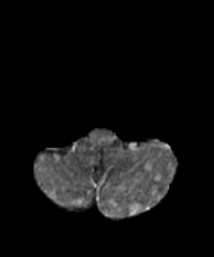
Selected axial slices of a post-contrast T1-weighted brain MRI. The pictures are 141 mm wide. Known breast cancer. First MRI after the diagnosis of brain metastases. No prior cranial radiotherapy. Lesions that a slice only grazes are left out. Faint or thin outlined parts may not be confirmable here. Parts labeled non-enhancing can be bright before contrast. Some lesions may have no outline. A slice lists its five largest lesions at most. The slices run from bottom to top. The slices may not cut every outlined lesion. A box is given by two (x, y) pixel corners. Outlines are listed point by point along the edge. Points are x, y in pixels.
Slice 1: Enhancing metastasis in the right cerebellar hemisphere, 8 × 5 mm, outline (77, 199) (82, 199) (81, 206) (78, 206) (77, 204) (76, 205) (70, 204) (71, 201) (76, 201); metastasis in the left cerebellar hemisphere, 11 × 5 mm in two parts, parts at outline (110, 198) (114, 198) (114, 201) (117, 203) (116, 207) (109, 205) and outline (117, 209) (120, 209) (120, 212) (117, 212); faint lesion in the left cerebellar hemisphere, 18 × 14 mm in four parts, largest parts at outline (130, 187) (132, 187) (131, 194) (129, 194) (128, 196) (125, 196) (125, 194) (127, 194) (128, 193) (128, 191) (130, 189) and outline (137, 173) (141, 173) (142, 175) (143, 174) (143, 178) (141, 183) (134, 184) (134, 181) (132, 180) (132, 177) (134, 177) (135, 174) and outline (135, 189) (142, 189) (142, 191) (134, 194); enhancing mass in the left cerebellar hemisphere, 10 × 8 mm, outline (131, 205) (141, 205) (142, 207) (141, 212) (137, 215) (130, 216); poorly enhancing lesion in the left cerebellar hemisphere, 6 × 6 mm, outline (146, 162) (152, 163) (152, 170) (150, 171) (145, 170) (14 outlined lesions in all).
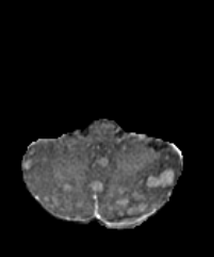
Slice 2: Enhancing nodule in the right cerebellar hemisphere, 7 × 5 mm, outline (28, 160) (31, 160) (31, 167) (27, 170) (24, 169) (23, 164); enhancing nodule in the cerebellum near the midline, 10 × 8 mm, outline (96, 180) (103, 184) (102, 192) (92, 191) (90, 186) (91, 182); enhancing lesion in the cerebellum near the midline, 9 × 5 mm, outline (100, 159) (107, 159) (109, 160) (109, 163) (107, 164) (107, 166) (100, 166) (99, 163) (96, 162) (96, 160); poorly enhancing lesion in the left cerebellar hemisphere, 23 × 17 mm in five parts, largest parts at outline (121, 198) (130, 199) (130, 202) (126, 207) (116, 204) (116, 201) and outline (141, 202) (148, 205) (148, 209) (144, 210) (143, 212) (128, 213) (128, 209) (130, 207) (137, 207) and outline (134, 192) (138, 192) (140, 195) (143, 195) (143, 198) (141, 199) (135, 198) (134, 196) (132, 196); enhancing mass in the left cerebellar hemisphere, 26 × 12 mm in two parts, parts at outline (139, 180) (143, 180) (143, 183) (139, 184) (138, 183) and outline (165, 169) (173, 169) (176, 173) (174, 183) (171, 186) (166, 188) (149, 188) (146, 186) (146, 178) (149, 176) (157, 176) (11 outlined lesions in all).
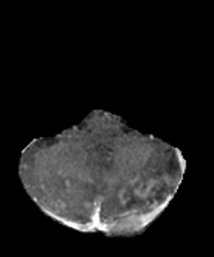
Slice 3: Faint lesion in the right cerebellar hemisphere, 5 × 4 mm, outline (24, 163) (28, 163) (29, 167) (27, 171) (24, 170) (23, 167); faint lesion in the right cerebellar hemisphere, 9 × 4 mm, outline (66, 180) (70, 183) (70, 194) (67, 194) (66, 190) (67, 188); lesion in the right medial cerebellum, 6 × 5 mm, outline (85, 201) (92, 203) (90, 209) (84, 206); lesion in the left cerebellar hemisphere, 12 × 8 mm, outline (120, 189) (127, 189) (124, 195) (124, 198) (129, 198) (124, 206) (121, 205) (120, 199) (117, 198); poorly enhancing lesion in the left cerebellar hemisphere, 33 × 15 mm in two parts, parts at outline (134, 177) (139, 178) (135, 183) (133, 187) (128, 184) (128, 180) (131, 180) and outline (164, 174) (173, 178) (173, 181) (171, 182) (172, 183) (178, 180) (175, 187) (170, 187) (162, 180) (161, 180) (160, 191) (157, 191) (155, 188) (152, 189) (153, 191) (156, 191) (155, 195) (149, 194) (146, 199) (142, 199) (134, 194) (134, 189) (137, 188) (139, 184) (143, 184) (141, 191) (142, 194) (145, 190) (146, 181) (149, 178) (157, 178) (158, 180) (159, 180) (160, 177) (eight outlined lesions in all).
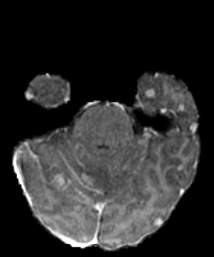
Slice 4: Enhancing lesion in the right posterior fossa, 42 × 26 mm in four parts, largest parts at outline (56, 174) (64, 174) (66, 180) (70, 180) (71, 184) (67, 188) (58, 189) (52, 181) and outline (58, 151) (62, 152) (63, 155) (66, 157) (68, 165) (71, 166) (76, 174) (78, 174) (78, 177) (80, 178) (82, 174) (87, 174) (91, 176) (93, 178) (93, 186) (91, 187) (103, 192) (103, 196) (96, 194) (95, 192) (89, 191) (81, 187) (78, 184) (77, 180) (71, 176) (71, 173) (67, 169) (66, 163) (63, 162) (61, 158) (58, 156) (57, 153) and outline (75, 188) (78, 188) (80, 191) (84, 192) (86, 195) (92, 199) (93, 204) (89, 205) (80, 195) (75, 192) (74, 189); enhancing lesion in the left temporal lobe, 7 × 6 mm, outline (152, 89) (155, 92) (156, 92) (156, 95) (153, 98) (148, 98) (148, 97) (146, 96) (146, 91) (147, 90) (150, 90); metastasis in the left occipital lobe, 7 × 7 mm, outline (156, 216) (164, 219) (160, 228) (152, 225); metastasis in the left temporal lobe, 4 mm, box (178, 105)-(184, 110); enhancing metastasis in the left temporal lobe, 7 × 5 mm, outline (193, 121) (198, 124) (198, 128) (196, 129) (195, 132) (192, 132) (191, 130) (191, 124) (seven outlined lesions in all).
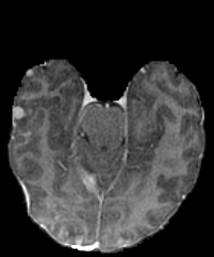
Slice 5: Enhancing metastasis in the right temporal lobe, 10 × 9 mm, outline (15, 106) (20, 106) (26, 111) (26, 116) (23, 119) (15, 119) (13, 117) (13, 108); thin, surface-based enhancing metastasis over the right cerebral hemisphere, 60 mm from end to end in three parts, parts at outline (22, 183) (25, 185) (25, 189) (26, 191) (28, 192) (28, 195) (29, 196) (29, 214) (28, 204) (26, 203) (25, 201) (25, 196) (24, 195) (24, 191) (25, 190) (21, 186) and (73, 246) and outline (79, 236) (84, 237) (84, 241) (82, 242) (81, 245) (77, 245) (74, 239); enhancing nodule at the surface of the right temporal region, 6 × 3 mm, outline (29, 68) (32, 68) (32, 74) (28, 76) (27, 74); enhancing metastasis in the right posterior fossa, 18 × 11 mm, outline (84, 169) (92, 174) (95, 174) (96, 179) (98, 180) (98, 191) (88, 191) (82, 184) (81, 170); faint lesion in the left occipital lobe, 6 × 5 mm, outline (119, 237) (124, 238) (124, 244) (117, 244) (117, 239) (six outlined lesions in all).
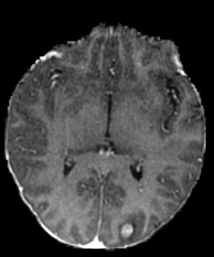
Slice 6: Thin, surface-based enhancing metastasis over the right cerebral hemisphere, 78 mm long and up to 5 mm thick, outline (7, 157) (10, 157) (10, 165) (13, 168) (15, 176) (20, 181) (20, 184) (23, 184) (24, 186) (26, 200) (41, 216) (40, 218) (45, 221) (46, 225) (54, 233) (56, 233) (58, 237) (68, 242) (73, 242) (78, 245) (84, 245) (84, 248) (71, 247) (70, 245) (61, 244) (42, 228) (32, 211) (26, 206) (24, 200) (21, 199) (20, 195) (18, 194) (18, 188) (15, 184) (13, 175) (7, 169); enhancing nodule in the left parieto-occipital region, 11 × 9 mm, outline (124, 224) (131, 224) (134, 228) (130, 238) (121, 237) (120, 231); poorly enhancing lesion in the left parieto-occipital region, 3 mm, box (139, 189)-(143, 192).
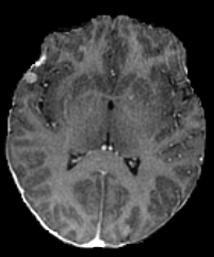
Slice 7: Plaque-like enhancing deposit over the right cerebral hemisphere, 76 mm long and up to 4 mm thick, outline (7, 160) (13, 162) (15, 176) (20, 185) (24, 188) (26, 198) (34, 205) (35, 211) (43, 218) (46, 225) (57, 231) (63, 237) (70, 241) (77, 242) (80, 245) (84, 245) (84, 248) (74, 247) (67, 242) (60, 241) (35, 219) (21, 198) (17, 186) (14, 184) (13, 174) (7, 166); enhancing nodule in the right temporal lobe, 9 × 9 mm, outline (28, 71) (34, 71) (38, 78) (32, 84) (26, 82) (24, 77); faint lesion in the right frontal lobe, 6 × 5 mm, outline (81, 45) (85, 46) (85, 52) (78, 52) (78, 48); poorly enhancing lesion in the left parieto-occipital region, 10 × 6 mm, outline (125, 224) (130, 224) (131, 234) (128, 237) (122, 238) (121, 231) (124, 228); enhancing metastasis in the left deep gray matter, 2 mm, box (130, 96)-(132, 99).
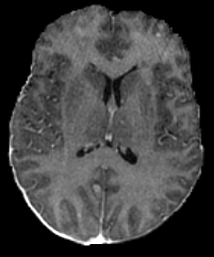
Slice 8: Plaque-like enhancing deposit over the right cerebral hemisphere, 110 mm long and up to 4 mm thick, (11, 148); enhancing nodule in the paramedian parietal region, 7 × 5 mm, outline (95, 184) (99, 184) (100, 186) (100, 194) (96, 194) (95, 190) (93, 189); poorly enhancing lesion in the left subinsular region, 2 mm, box (146, 81)-(149, 84); enhancing nodule in the left frontal lobe, 2 mm, box (157, 34)-(160, 36).
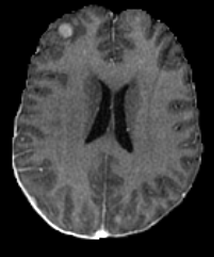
Slice 9: Thin, surface-based enhancing metastasis over the right cerebral hemisphere, 100 mm long and up to 5 mm thick, (31, 198); enhancing metastasis in the right frontal lobe, 12 × 10 mm, outline (61, 23) (70, 23) (74, 29) (74, 34) (67, 38) (60, 36) (57, 33) (57, 27); metastasis in the left parieto-occipital region, 6 × 6 mm, outline (116, 214) (123, 217) (119, 225) (113, 220); faint lesion in the left parieto-occipital region, 3 mm, box (128, 215)-(131, 220); lesion in the left parietal lobe, 4 mm, box (143, 212)-(148, 216) (eight outlined lesions in all).
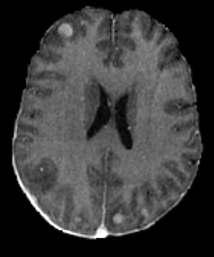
Slice 10: Sheet-like enhancing lesion over the right cerebral hemisphere, 99 mm long and up to 5 mm thick, outline (21, 106) (21, 113) (18, 119) (17, 138) (14, 143) (14, 161) (21, 181) (31, 193) (36, 196) (36, 201) (42, 207) (43, 211) (48, 213) (54, 223) (63, 227) (65, 230) (88, 234) (92, 237) (91, 239) (68, 235) (50, 226) (48, 222) (36, 212) (35, 208) (21, 190) (13, 168) (14, 126); metastasis in the right frontal lobe, 12 × 10 mm, outline (61, 23) (70, 23) (74, 29) (74, 34) (67, 38) (65, 36) (62, 36) (57, 31) (58, 25); lesion in the right parieto-occipital region, 5 mm, box (75, 216)-(81, 223); enhancing nodule in the left parieto-occipital region, 10 × 8 mm in two parts, parts at outline (116, 213) (121, 213) (125, 217) (123, 223) (121, 224) (114, 223) (113, 216) and outline (119, 209) (121, 209) (122, 211) (121, 212) (119, 212); enhancing lesion in the left parietal lobe, 6 × 6 mm, outline (142, 209) (148, 209) (149, 216) (142, 216) (seven outlined lesions in all).
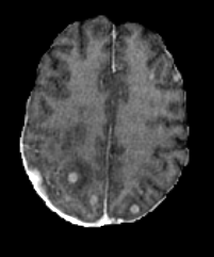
Slice 11: Thin, surface-based enhancing metastasis over the right cerebral hemisphere, 91 mm from end to end in two parts, parts at outline (24, 128) (25, 153) (29, 169) (31, 170) (36, 168) (42, 173) (42, 186) (57, 208) (67, 215) (84, 221) (84, 226) (72, 224) (55, 212) (52, 212) (46, 206) (45, 201) (36, 194) (34, 186) (25, 172) (23, 160) (21, 158) (20, 138) and outline (29, 98) (31, 98) (31, 105) (29, 107) (29, 113) (28, 114) (28, 124) (26, 126) (24, 125) (25, 105) (28, 101) (28, 99); enhancing lesion in the right frontoparietal region, 9 × 8 mm, outline (68, 173) (78, 174) (77, 183) (68, 184) (67, 180); enhancing lesion in the paramedian parietal region, 7 × 6 mm, outline (92, 195) (98, 196) (98, 202) (93, 205) (90, 201) (90, 197); enhancing lesion in the left parietal lobe, 7 × 6 mm, outline (132, 204) (140, 206) (138, 214) (129, 212); enhancing metastasis in the left frontal lobe, 6 × 5 mm, outline (175, 73) (177, 75) (177, 76) (179, 78) (179, 79) (177, 82) (173, 80) (173, 74) (nine outlined lesions in all).
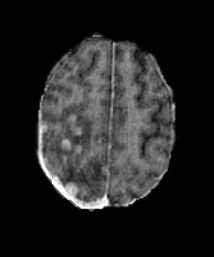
Slice 12: Sheet-like enhancing lesion over the right cerebral hemisphere, 82 mm from end to end in two parts, parts at outline (42, 95) (45, 99) (42, 107) (42, 123) (48, 125) (48, 130) (43, 132) (43, 151) (50, 169) (65, 186) (71, 181) (77, 184) (78, 198) (88, 202) (103, 198) (102, 205) (81, 209) (53, 186) (52, 181) (39, 164) (38, 110) and outline (64, 137) (69, 138) (71, 141) (70, 151) (66, 151) (65, 149) (61, 148) (61, 141); enhancing metastasis in the right frontal lobe, 16 × 9 mm, outline (68, 114) (77, 114) (77, 121) (75, 124) (77, 125) (78, 128) (81, 128) (82, 132) (81, 135) (76, 135) (73, 133) (72, 130) (70, 130) (70, 125) (67, 121); enhancing lesion in the right frontoparietal region, 6 × 4 mm, outline (78, 145) (81, 145) (82, 148) (81, 153) (76, 154) (74, 152); enhancing metastasis in the paramedian frontoparietal region, 6 × 6 mm, outline (104, 164) (109, 167) (108, 173) (103, 173) (100, 170).
Outlined metastases on these slices: 64. The largest by volume, 110 × 31 mm, is over the right cerebral hemisphere.